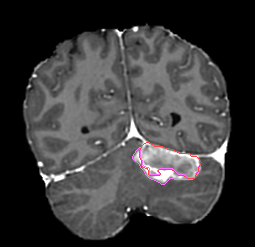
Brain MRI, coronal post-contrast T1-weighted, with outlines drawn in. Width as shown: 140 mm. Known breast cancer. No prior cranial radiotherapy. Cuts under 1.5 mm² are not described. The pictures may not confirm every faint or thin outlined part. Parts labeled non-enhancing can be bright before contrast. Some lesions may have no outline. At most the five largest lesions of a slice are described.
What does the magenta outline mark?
In the left cerebellar hemisphere there is enhancement along the surgical cavity, 35 mm long and up to 6 mm thick.
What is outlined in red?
Postoperative cavity near the tentorium on the left, 34 × 17 mm.